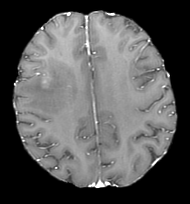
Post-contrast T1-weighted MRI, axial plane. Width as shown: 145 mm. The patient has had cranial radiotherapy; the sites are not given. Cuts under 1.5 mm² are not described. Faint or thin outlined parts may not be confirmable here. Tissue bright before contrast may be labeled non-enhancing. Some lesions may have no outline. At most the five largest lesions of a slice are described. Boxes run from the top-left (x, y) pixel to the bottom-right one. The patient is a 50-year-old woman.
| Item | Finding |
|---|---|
| Lesion 1 | poorly enhancing lesion in the right frontal lobe, 13 × 9 mm; box (40, 72) to (53, 88) |
| Lesion 2 | poorly enhancing lesion in the right frontoparietal region, 2 mm; box (40, 111) to (42, 113) |